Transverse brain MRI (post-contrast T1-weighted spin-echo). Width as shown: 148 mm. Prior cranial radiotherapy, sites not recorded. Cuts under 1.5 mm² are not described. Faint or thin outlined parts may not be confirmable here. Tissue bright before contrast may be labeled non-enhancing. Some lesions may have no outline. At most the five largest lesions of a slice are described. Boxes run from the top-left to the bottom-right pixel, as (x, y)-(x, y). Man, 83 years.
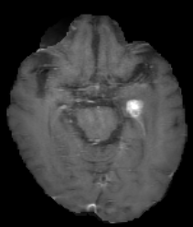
In the left cerebral hemisphere there is an enhancing metastasis, 16 × 15 mm. A small part of it does not enhance. Location in the picture: box (126, 99)-(143, 119).